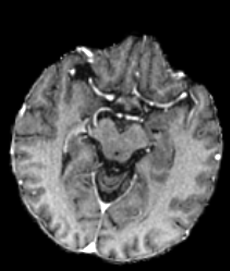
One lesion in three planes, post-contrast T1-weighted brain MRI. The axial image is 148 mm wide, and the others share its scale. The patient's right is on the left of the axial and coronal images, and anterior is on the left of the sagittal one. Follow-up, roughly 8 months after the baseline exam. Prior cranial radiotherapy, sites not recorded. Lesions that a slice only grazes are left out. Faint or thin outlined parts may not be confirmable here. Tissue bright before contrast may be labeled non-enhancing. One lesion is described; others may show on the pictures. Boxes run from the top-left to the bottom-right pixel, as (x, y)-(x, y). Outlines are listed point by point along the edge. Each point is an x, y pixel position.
Axial: 22 mm long and up to 3 mm thick, box (11, 138)-(15, 172).
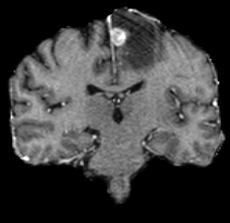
Coronal: 20 mm long and up to 3 mm thick, outline (11, 127) (14, 127) (14, 129) (15, 130) (16, 145) (19, 148) (19, 151) (22, 154) (21, 157) (19, 157) (15, 153) (15, 149) (12, 147) (12, 133) (11, 132).
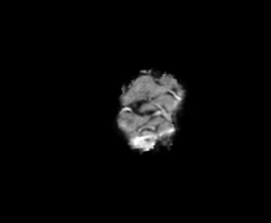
Sagittal: 31 × 13 mm, outline (167, 128) (173, 128) (175, 131) (171, 134) (164, 134) (158, 137) (156, 139) (156, 144) (154, 147) (148, 151) (143, 151) (141, 148) (132, 147) (129, 144) (132, 137) (136, 134) (140, 134) (141, 131) (153, 131) (155, 133) (159, 133).
The images show a plaque-like enhancing deposit over the right temporal region. It extends over 22 mm in the axial plane and 20 mm in height; volume 0.67 mL.